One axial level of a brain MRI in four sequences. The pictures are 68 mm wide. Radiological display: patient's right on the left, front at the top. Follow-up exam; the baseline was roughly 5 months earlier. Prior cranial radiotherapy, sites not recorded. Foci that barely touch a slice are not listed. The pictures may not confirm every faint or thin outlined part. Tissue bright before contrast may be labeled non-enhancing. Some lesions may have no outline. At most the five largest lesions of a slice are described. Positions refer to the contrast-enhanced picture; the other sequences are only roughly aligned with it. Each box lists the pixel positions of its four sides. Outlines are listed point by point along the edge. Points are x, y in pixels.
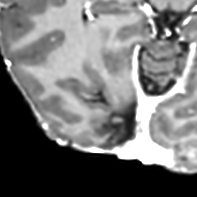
Post-contrast T1-weighted image.
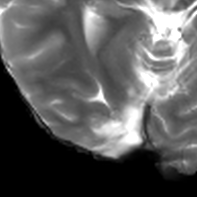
T2-weighted image.
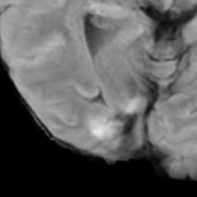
FLAIR image.
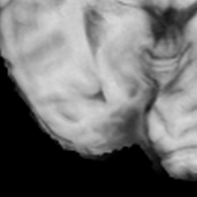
Unenhanced T1-weighted image.
{"cavity": "near the tentorium on the right, 14 × 10 mm, edema 12 × 10 mm; outline (122, 112) (136, 112) (138, 121) (135, 130) (136, 138) (121, 146) (117, 143) (110, 146) (109, 142) (114, 136) (114, 126) (121, 121) (117, 115)", "lesion 1": "enhancement along the surgical cavity near the tentorium on the right, 4 mm, faint, within the edema around the cavity; box left=112, top=118, right=122, bottom=124"}